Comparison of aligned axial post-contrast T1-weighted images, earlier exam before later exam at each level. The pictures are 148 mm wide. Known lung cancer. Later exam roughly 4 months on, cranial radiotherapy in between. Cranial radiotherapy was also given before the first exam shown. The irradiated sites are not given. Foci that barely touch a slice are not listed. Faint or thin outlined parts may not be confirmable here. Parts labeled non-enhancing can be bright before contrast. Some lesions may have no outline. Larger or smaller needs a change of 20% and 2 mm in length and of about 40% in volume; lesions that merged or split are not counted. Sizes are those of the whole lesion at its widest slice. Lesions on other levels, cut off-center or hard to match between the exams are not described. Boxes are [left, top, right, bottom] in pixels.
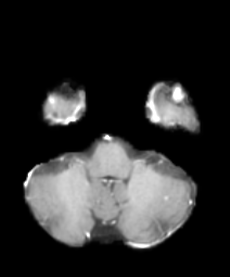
Level 1, earlier: lesion in the left cerebellar hemisphere, 4 mm, faint, box [164, 195, 169, 200].
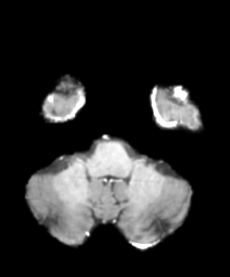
Level 1, later: the lesion in the left cerebellar hemisphere has no outline now; it measured 4 mm.
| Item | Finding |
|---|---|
| Outlined metastases | 1 earlier, 0 later |
| Their volume | 0.04 to 0 mL |
| Changes | one no longer outlined |